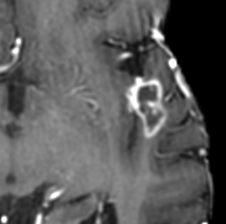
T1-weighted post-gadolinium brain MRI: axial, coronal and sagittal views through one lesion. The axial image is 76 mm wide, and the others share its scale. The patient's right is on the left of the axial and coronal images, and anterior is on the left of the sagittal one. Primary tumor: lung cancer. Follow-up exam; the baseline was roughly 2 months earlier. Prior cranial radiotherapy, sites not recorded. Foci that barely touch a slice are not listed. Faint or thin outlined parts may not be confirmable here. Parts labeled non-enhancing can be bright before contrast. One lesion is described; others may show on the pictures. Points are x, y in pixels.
Axial: 21 × 14 mm, (145, 97).
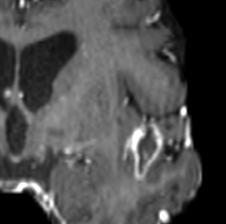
Coronal: 20 × 13 mm, (146, 143).
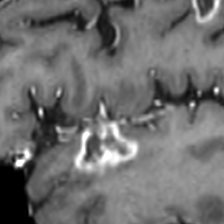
Sagittal: 23 × 18 mm, (102, 147).
The images show enhancing tissue at the cavity margin in the left temporo-insular region. It extends over 21 mm in the axial plane and 20 mm in height; volume 2.3 mL. About 19% of the lesion does not enhance.